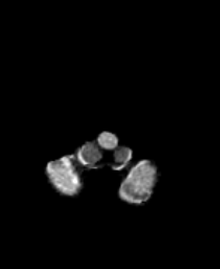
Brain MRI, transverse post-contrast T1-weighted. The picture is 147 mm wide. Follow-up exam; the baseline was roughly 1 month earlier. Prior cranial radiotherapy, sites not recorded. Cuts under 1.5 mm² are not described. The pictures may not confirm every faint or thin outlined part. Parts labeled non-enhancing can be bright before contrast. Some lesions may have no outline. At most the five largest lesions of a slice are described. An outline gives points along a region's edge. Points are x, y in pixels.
Two metastases lie at this level. A plaque-like enhancing deposit over the right cerebellar hemisphere measures 24 mm from end to end in three parts. In the picture: parts at outline (64, 157) (68, 158) (68, 160) (70, 161) (70, 168) (67, 168) (64, 165) (63, 160) and outline (68, 170) (71, 170) (78, 178) (77, 181) (77, 185) (74, 185) (73, 183) (71, 182) (70, 176) (68, 175) and outline (78, 150) (82, 150) (82, 156) (87, 164) (82, 164) (78, 159). A thin, surface-based enhancing metastasis, 35 mm from end to end in six parts, lies over the left cerebellar hemisphere. In the picture: largest parts at outline (119, 165) (123, 165) (123, 169) (121, 171) (116, 171) (115, 167) (118, 167) and outline (121, 191) (125, 191) (129, 198) (124, 199) (120, 192) and outline (127, 200) (141, 200) (141, 202) (140, 203) (134, 203) (133, 202) (127, 202).